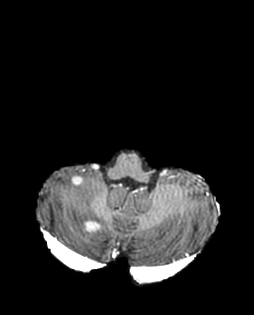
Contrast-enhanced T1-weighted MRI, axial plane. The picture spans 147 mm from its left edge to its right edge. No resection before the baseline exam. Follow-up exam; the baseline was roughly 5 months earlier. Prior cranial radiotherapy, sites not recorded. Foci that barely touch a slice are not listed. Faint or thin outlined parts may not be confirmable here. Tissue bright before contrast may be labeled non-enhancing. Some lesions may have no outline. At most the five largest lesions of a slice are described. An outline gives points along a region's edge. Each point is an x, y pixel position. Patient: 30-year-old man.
Two lesions are outlined on this slice. There is an enhancing metastasis in the right cerebellar hemisphere, measuring 8 × 6 mm. In the picture: outline (72, 176) (81, 176) (84, 179) (83, 184) (79, 186) (72, 184). An enhancing lesion in the right cerebellar hemisphere measures 10 × 8 mm. Location in the picture: outline (87, 220) (93, 220) (99, 223) (101, 226) (100, 230) (89, 233) (85, 231) (83, 224).